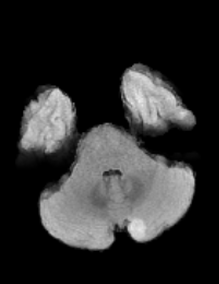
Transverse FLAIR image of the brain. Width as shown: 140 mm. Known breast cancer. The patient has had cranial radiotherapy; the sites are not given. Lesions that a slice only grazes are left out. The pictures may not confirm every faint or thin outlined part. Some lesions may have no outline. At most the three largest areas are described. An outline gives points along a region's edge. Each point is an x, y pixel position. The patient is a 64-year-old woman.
A lesion of 9 × 6 mm in the left cerebellar hemisphere has surrounding bright signal, in keeping with edema, over 16 × 13 mm. Extent of the bright signal: outline (134, 217) (142, 218) (146, 226) (145, 237) (142, 240) (135, 240) (128, 233) (129, 218), except outline (132, 223) (142, 224) (142, 229) (134, 232) (133, 230) (129, 229).